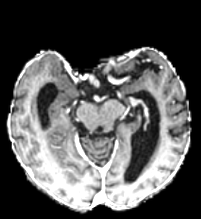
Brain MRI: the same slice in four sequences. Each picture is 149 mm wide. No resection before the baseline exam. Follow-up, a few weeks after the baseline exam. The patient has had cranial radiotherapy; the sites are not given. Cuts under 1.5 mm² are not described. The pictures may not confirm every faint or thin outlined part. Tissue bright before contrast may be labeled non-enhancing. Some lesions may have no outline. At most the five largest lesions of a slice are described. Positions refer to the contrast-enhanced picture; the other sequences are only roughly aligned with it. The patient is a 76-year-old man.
Contrast-enhanced T1-weighted image.
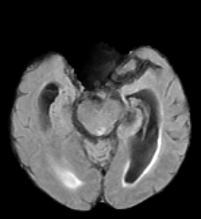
T2 FLAIR image.
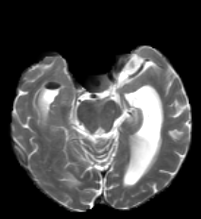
T2-weighted image.
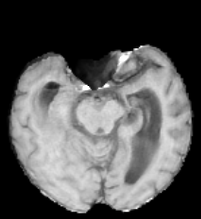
Pre-contrast T1-weighted image.
Near the midline there is a metastatic lesion, 9 × 5 mm. There is no edema around it at this level.